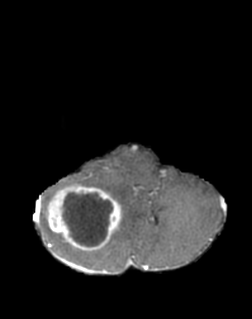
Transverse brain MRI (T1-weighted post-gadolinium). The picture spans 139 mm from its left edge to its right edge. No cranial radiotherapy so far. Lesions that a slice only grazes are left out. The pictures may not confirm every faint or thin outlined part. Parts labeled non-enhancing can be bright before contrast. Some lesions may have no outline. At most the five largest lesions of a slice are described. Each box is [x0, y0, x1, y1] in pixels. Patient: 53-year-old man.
A ring-enhancing metastasis in the right posterior fossa measures 42 × 37 mm. A rim of enhancement surrounds a non-enhancing core. Location in the picture: box [47, 185, 122, 252].